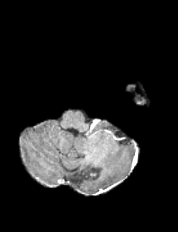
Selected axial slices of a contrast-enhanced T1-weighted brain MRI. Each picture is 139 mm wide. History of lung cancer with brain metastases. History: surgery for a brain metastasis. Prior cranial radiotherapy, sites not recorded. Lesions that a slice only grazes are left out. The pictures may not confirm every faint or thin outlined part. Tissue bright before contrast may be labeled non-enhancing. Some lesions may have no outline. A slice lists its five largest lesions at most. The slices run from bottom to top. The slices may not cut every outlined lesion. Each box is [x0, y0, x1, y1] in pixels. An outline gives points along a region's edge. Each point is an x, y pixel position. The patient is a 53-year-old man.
Slice 1: Enhancing tissue at the cavity margin in the left cerebellar hemisphere, 5 mm, box [90, 173, 96, 176]; surgical cavity in the left cerebellar hemisphere, 15 × 9 mm; outline 93,167 95,168 96,167 101,167 102,168 102,171 101,172 101,176 100,176 98,178 98,179 94,180 93,179 93,176 94,176 95,175 94,174 91,174 90,175 92,177 91,177 90,179 87,180 87,174 92,169.
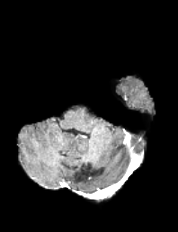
Slice 2: Enhancement along the surgical cavity in the left cerebellar hemisphere, 4 mm, box [88, 176, 92, 180]; surgical cavity in the left cerebellar hemisphere, 24 × 15 mm; outline 87,164 91,164 97,170 98,168 104,167 104,173 101,176 97,176 93,182 88,182 86,180 82,180 81,182 77,182 75,180 75,174 83,167 83,165.
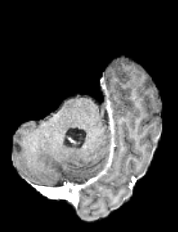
Slice 3: Surgical cavity in the right cerebellar hemisphere, 14 × 7 mm; outline 15,143 20,144 20,147 23,149 24,151 24,159 20,159 17,157 17,148 15,146.
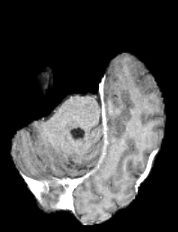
Slice 4: Surgical cavity in the right cerebellar hemisphere, 9 × 5 mm; outline 18,146 23,149 24,156 21,156 20,153 18,153 17,150.
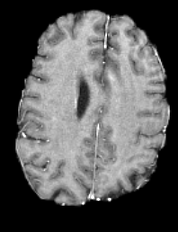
Slice 5: No lesion marked on this slice.
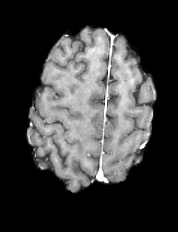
Slice 6: No lesion marked on this slice.
Surgical cavity in the left cerebellar hemisphere, 25 × 15 mm, with 0.04 mL of enhancing tissue at its margin. Surgical cavity in the right cerebellar hemisphere, 14 × 7 mm, with no outlined tumor touching it.